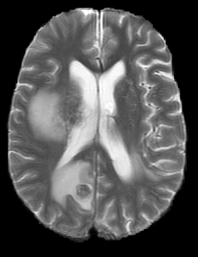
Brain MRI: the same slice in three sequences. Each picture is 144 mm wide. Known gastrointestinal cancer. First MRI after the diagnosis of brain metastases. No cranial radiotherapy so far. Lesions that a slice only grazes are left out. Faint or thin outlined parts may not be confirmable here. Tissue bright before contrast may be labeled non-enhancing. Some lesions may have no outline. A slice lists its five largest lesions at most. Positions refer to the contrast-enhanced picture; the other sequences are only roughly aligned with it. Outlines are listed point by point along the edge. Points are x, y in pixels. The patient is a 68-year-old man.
T2-weighted image.
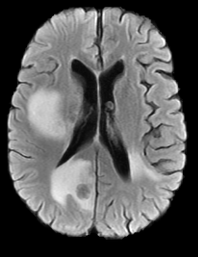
T2 FLAIR image.
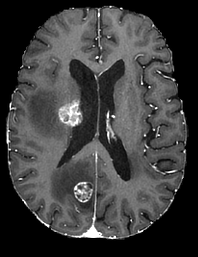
Contrast-enhanced T1-weighted image.
Two lesions are outlined on this slice. A metastasis, 22 × 20 mm, lies in the right cerebral hemisphere. Bright T2/FLAIR signal (edema) of 40 × 35 mm surrounds it. Location in the picture: outline 73,99 80,101 83,119 76,127 68,127 60,122 57,109. A metastasis in the right parietal lobe measures 17 × 15 mm. It is partly non-enhancing. Bright T2/FLAIR signal (edema) of 41 × 38 mm surrounds it. Position: outline 78,182 93,183 93,194 87,203 81,203 75,198 74,186.